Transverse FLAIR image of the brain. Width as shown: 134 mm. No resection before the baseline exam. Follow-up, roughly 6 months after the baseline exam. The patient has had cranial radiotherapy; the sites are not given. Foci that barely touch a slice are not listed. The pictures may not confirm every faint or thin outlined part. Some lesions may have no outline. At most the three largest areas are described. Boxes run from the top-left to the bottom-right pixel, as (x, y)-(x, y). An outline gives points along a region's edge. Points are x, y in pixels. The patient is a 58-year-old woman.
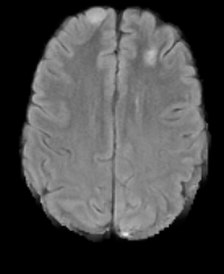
- Bright signal of 10 × 9 mm, edema or treatment change, lies around a 6 × 5 mm lesion in the right frontal lobe. Extent of the bright signal: box (87, 8)-(104, 22).
- Bright signal of 12 × 9 mm, edema or treatment change, lies around a 9 × 7 mm lesion in the left frontal lobe. Extent of the bright signal: outline (154, 46) (157, 48) (157, 60) (156, 61) (156, 63) (152, 65) (152, 62) (154, 60) (154, 56) (152, 52) (151, 51) (150, 51) (147, 54) (146, 54) (145, 56) (143, 56) (143, 54) (146, 50) (150, 49) (151, 47).